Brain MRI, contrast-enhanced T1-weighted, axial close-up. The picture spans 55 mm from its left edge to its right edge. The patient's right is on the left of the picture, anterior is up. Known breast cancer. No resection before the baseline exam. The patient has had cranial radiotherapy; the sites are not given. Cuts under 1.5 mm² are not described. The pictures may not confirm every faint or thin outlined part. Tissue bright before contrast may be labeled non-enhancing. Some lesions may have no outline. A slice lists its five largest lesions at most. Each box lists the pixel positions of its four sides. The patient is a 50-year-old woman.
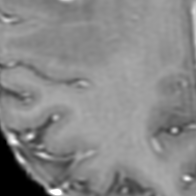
A poorly enhancing lesion, 3 mm, lies in the right frontoparietal region. In the picture: box left=47, top=59, right=56, bottom=69. A faint lesion, 5 × 1 mm in the part shown, lies in the right frontal lobe. Position: box left=59, top=0, right=78, bottom=2.